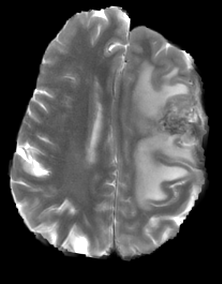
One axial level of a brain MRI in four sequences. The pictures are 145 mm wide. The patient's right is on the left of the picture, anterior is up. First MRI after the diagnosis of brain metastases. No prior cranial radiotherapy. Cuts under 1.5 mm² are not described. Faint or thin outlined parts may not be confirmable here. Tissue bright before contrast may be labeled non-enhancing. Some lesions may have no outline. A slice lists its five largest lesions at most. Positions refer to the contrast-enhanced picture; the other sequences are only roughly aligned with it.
T2-weighted image.
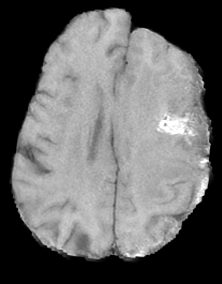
Pre-contrast T1-weighted image.
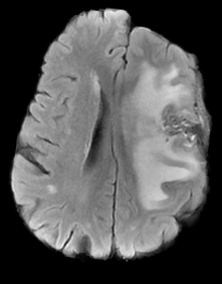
FLAIR image.
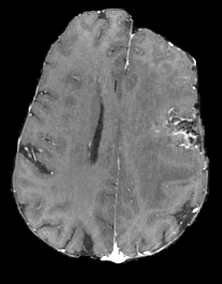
T1-weighted post-gadolinium image.
{"cavity": "in the left frontal lobe, 31 × 20 mm, edema 97 × 54 mm", "lesion 1": "enhancing tissue at the cavity margin in the left frontal lobe, 15 mm long and up to 3 mm thick, within the edema around the cavity", "lesion 2": "enhancing metastasis in the left parietal lobe, 2 mm", "lesion 3": "enhancing tissue at the cavity margin in the left frontal lobe, 8 × 2 mm in two parts, within the edema around the cavity"}